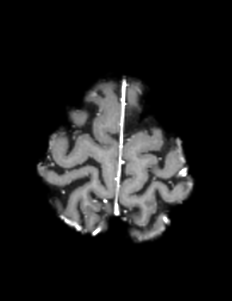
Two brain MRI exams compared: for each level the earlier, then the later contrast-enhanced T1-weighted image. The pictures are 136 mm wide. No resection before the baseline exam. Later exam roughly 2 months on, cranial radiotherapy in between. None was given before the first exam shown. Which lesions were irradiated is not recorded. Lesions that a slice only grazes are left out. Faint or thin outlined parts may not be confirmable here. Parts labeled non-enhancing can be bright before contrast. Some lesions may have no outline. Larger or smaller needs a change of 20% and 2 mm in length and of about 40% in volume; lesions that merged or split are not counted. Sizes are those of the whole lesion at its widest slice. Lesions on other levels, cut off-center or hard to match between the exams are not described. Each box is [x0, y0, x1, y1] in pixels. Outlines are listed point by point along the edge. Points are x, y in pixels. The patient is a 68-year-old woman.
Level 1, earlier: lesion over the right parietal region, 21 mm, outline 59,216 63,216 65,218 70,218 70,219 74,221 81,229 87,230 87,232 86,233 81,233 77,229 76,229 73,225 67,224 61,217; lesion in the right frontal region, 6 mm, box [90, 89, 98, 97].
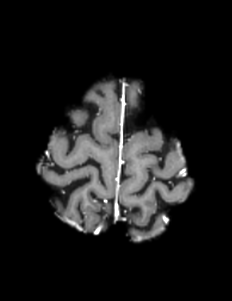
Level 1, later: the lesion over the right parietal region measures 23 mm, previously 21 mm (volume 0.23 to 0.15 mL), outline 55,213 59,213 61,216 65,216 68,218 70,218 70,219 73,222 74,222 75,224 77,225 79,225 84,230 86,232 83,232 82,230 78,230 76,229 73,225 70,225 68,224 67,222 63,222 60,218 58,217 56,217 55,216; the lesion in the right frontal region is not outlined any more (6 mm before).
- Outlined metastases on the whole exam: two earlier, one now.
- Their total volume went from 0.25 to 0.15 mL.
- Among the lesions described: one no longer outlined.